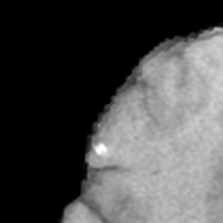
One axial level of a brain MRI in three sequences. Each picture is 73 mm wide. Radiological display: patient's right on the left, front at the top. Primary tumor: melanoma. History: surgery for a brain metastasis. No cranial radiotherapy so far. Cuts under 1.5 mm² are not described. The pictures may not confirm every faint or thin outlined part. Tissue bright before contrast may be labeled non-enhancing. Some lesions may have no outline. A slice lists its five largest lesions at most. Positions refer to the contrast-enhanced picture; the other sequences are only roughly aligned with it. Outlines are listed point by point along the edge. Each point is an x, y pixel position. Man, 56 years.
Unenhanced T1-weighted image.
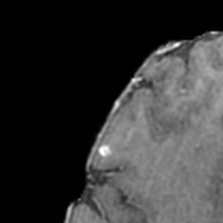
Post-contrast T1-weighted image.
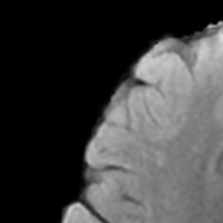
FLAIR image.
In the right frontal lobe there is a metastatic lesion, 6 × 5 mm. It has a part labeled non-enhancing. Position: outline 98,142 108,145 112,154 97,157 93,149.